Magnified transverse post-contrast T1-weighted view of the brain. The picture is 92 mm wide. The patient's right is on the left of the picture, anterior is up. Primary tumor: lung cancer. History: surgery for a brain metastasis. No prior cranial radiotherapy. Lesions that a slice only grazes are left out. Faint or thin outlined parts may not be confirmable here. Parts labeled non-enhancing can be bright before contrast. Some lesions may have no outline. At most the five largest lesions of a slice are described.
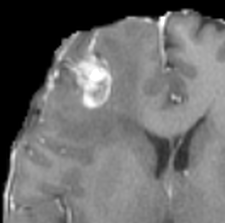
- There is a surgical cavity in the right frontal lobe, 32 × 20 mm on this slice.